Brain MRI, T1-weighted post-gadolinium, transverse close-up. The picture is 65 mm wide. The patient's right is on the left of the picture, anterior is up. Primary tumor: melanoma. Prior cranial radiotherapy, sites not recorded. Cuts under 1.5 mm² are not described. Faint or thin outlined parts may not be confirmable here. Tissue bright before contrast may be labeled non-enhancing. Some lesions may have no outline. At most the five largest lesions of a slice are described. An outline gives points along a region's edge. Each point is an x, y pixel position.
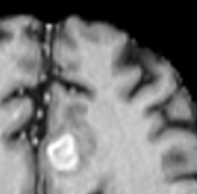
A metastatic lesion in the left frontal lobe measures 13 × 11 mm. It has a part labeled non-enhancing. In the picture: outline 62,134 70,134 73,137 80,158 71,172 57,168 46,155 46,149.